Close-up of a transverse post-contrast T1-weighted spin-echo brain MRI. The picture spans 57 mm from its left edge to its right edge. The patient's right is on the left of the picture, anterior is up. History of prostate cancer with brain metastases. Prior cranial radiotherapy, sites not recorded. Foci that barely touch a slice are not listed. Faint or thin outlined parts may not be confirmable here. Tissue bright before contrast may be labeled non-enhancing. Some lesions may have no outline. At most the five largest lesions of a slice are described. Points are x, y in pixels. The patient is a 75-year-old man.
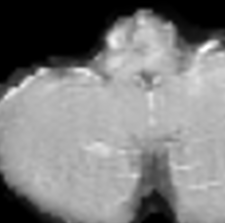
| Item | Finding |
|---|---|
| Lesion 1 | poorly enhancing lesion in the right cerebellar hemisphere, 9 × 6 mm; (103, 154) |